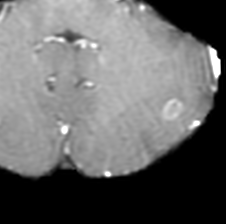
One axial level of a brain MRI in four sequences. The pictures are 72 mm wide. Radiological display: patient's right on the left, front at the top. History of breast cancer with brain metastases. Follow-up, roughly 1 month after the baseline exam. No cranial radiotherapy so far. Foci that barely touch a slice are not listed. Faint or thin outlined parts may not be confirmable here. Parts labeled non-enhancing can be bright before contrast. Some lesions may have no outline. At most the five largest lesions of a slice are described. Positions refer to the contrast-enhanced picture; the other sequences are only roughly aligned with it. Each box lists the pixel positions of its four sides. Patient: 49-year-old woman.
T1-weighted post-gadolinium image.
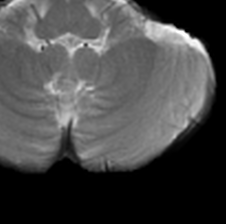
T2-weighted image.
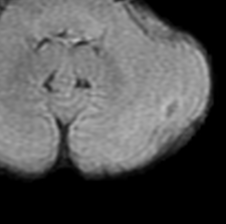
T2 FLAIR image.
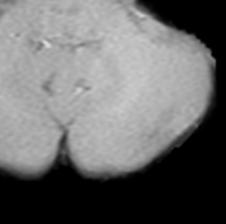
Pre-contrast T1-weighted image.
There is a faint lesion in the left cerebellar hemisphere, measuring 9 × 7 mm. Bright T2/FLAIR signal (edema) of 10 × 5 mm is outlined beside it. Position: box left=161, top=97, right=185, bottom=121.